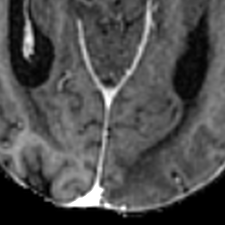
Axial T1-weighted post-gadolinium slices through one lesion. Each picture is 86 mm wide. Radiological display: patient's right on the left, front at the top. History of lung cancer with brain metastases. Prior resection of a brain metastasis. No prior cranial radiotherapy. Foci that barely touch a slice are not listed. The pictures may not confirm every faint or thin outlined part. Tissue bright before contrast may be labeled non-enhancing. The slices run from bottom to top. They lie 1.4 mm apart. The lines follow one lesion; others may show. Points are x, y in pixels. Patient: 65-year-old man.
Slice 1: the lesion has no outline here.
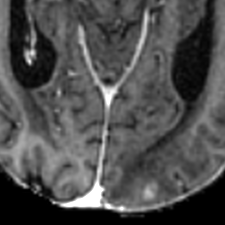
Slice 2: 5 × 4 mm, (150, 191).
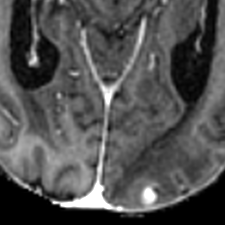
Slice 3: 11 × 8 mm, (148, 196).
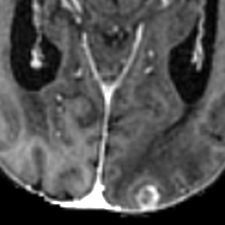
Slice 4: 12 × 11 mm, (148, 197).
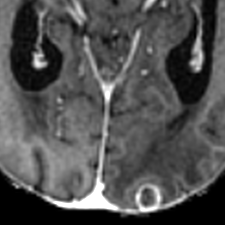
Slice 5: 13 × 12 mm, with a non-enhancing core, (147, 197).
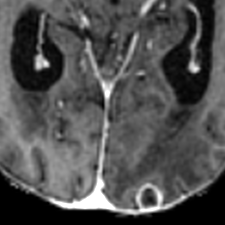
Slice 6: 13 × 12 mm, with a non-enhancing core, (148, 197).
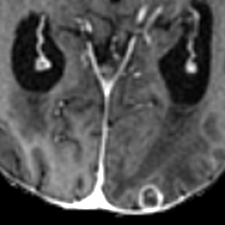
Slice 7: 12 × 11 mm, with a non-enhancing core, (149, 197).
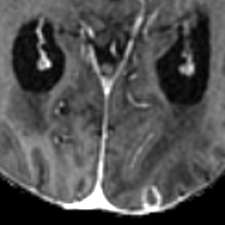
Slice 8: 12 × 11 mm, with a non-enhancing core, (150, 198).
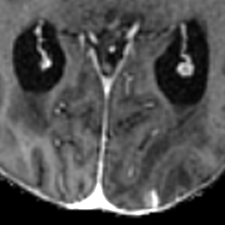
Slice 9: 9 × 8 mm, (151, 197).
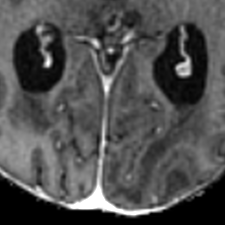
Slice 10: 6 × 4 mm, (152, 196).
{"lesion": "metastatic lesion in the left parieto-occipital region", "size": "13 × 12 mm axial, 12 mm high, 0.83 mL", "non-enhancing core": "19%"}